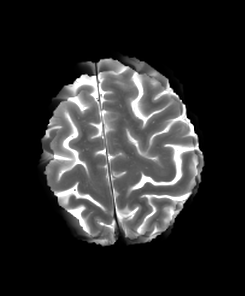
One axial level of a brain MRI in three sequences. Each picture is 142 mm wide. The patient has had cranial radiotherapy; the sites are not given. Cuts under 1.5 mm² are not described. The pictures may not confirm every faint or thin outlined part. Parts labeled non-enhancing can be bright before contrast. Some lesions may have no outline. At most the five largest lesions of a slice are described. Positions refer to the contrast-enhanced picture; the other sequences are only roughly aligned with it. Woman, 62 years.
T2-weighted image.
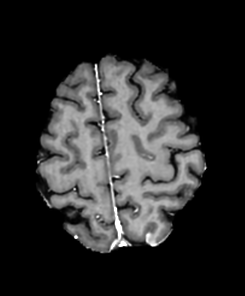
T1-weighted post-gadolinium image.
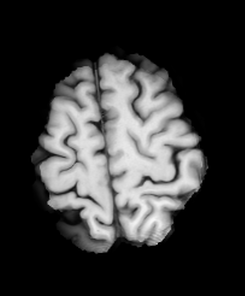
Pre-contrast T1-weighted image.
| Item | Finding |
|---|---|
| Lesion 1 | enhancing lesion in the left parietal lobe, 7 × 4 mm |